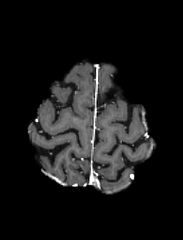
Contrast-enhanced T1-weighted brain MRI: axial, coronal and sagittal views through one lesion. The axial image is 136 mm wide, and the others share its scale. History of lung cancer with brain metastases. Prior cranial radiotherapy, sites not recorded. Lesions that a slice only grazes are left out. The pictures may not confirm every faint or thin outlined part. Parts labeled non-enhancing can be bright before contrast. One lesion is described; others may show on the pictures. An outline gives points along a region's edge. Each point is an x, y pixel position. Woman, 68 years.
Axial: 23 mm long and up to 3 mm thick, outline 41,169 45,170 46,172 50,172 54,174 55,176 60,179 61,182 64,182 66,183 67,186 60,185 58,182 54,181 54,180 50,177 45,176 45,175 41,172.
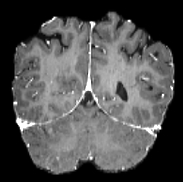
Coronal: 13 mm long and up to 3 mm thick, outline 53,17 57,17 57,19 53,20 48,25 41,26 47,20 51,20.
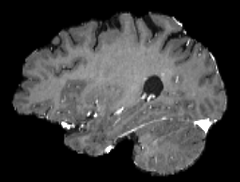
Sagittal: 10 × 3 mm, outline 172,17 176,18 177,20 179,20 182,26 179,26 176,24.
The images show a thin, surface-based enhancing metastasis over the right parietal region. It extends over 23 mm in the axial plane and 7 mm in height; volume 0.23 mL.